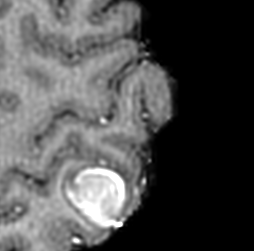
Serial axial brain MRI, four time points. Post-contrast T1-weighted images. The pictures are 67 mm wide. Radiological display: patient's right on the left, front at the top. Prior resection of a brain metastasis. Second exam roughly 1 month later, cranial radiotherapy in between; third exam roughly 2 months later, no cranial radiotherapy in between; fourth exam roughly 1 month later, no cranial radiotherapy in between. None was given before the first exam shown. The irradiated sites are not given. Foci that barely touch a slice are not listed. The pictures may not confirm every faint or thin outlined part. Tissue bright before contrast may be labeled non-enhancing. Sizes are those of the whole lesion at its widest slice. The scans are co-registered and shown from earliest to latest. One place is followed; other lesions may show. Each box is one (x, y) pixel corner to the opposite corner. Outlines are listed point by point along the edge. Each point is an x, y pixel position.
First exam: no lesion outlined at this place.
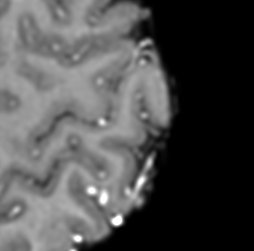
Second exam: no lesion outlined at this place.
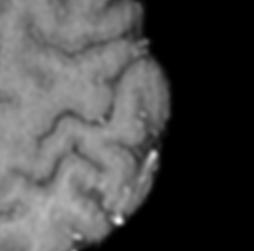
Third exam: 2 mm, 0.004 mL, faint, box (135, 122) to (142, 127).
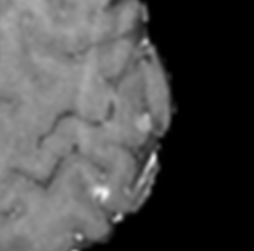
Fourth exam: 6 × 6 mm, 0.08 mL, outline 146,111 152,115 150,130 142,130 135,123 136,114.
{"lesion": "metastasis in the left parietal lobe", "second exam": "has no outline yet", "third exam": "is new, measuring 2 mm", "fourth exam": "is larger: 6 mm, previously 2 mm"}